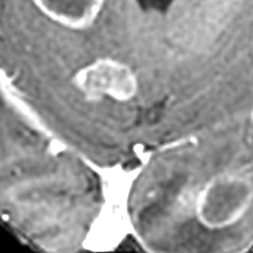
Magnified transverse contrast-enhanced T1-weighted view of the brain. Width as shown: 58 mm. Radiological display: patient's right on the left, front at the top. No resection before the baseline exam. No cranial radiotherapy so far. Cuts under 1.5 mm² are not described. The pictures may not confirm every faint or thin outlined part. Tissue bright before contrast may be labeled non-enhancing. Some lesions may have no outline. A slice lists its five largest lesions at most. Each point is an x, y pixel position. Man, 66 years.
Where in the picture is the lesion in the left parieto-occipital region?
(221, 200).
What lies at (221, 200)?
A ring-enhancing lesion in the left parieto-occipital region measures 20 × 13 mm in the part shown. It enhances as a rim around a non-enhancing center.